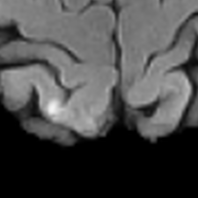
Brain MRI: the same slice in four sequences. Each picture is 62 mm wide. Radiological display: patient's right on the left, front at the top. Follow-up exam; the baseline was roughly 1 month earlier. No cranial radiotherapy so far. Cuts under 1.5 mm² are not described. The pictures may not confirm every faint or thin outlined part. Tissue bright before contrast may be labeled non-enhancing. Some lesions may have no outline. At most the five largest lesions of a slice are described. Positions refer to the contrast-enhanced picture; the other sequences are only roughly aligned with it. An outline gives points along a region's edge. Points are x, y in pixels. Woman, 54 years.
FLAIR image.
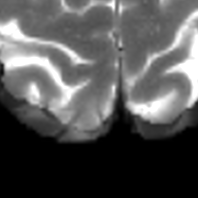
T2-weighted image.
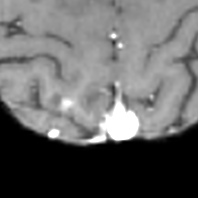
Post-contrast T1-weighted image.
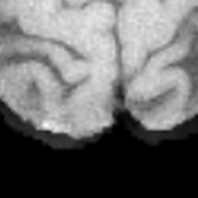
Unenhanced T1-weighted image.
A ring-enhancing metastasis in the right parietal lobe measures 10 × 5 mm. It enhances as a rim around a non-enhancing center. Edema of 10 × 5 mm is outlined next to it on this slice. Location in the picture: outline 48,93 69,97 75,107 59,111 46,101.